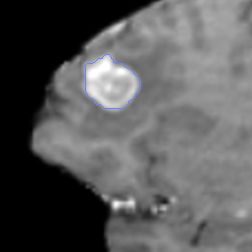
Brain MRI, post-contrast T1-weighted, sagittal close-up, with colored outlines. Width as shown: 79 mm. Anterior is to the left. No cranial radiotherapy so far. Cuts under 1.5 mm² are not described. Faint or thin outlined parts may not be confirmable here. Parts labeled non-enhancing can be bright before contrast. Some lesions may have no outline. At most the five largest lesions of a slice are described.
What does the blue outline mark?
There is a metastasis in the left frontal lobe, measuring 19 × 16 mm.